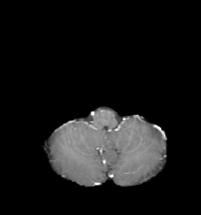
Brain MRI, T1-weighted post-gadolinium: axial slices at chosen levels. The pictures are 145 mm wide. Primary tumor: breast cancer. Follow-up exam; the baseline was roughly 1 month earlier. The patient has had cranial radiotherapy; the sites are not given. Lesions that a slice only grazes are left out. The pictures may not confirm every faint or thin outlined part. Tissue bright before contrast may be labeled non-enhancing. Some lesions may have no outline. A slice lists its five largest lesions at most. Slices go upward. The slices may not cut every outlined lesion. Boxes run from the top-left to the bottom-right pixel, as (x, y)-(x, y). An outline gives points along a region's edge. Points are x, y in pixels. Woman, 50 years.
Slice 1: No lesion marked on this slice.
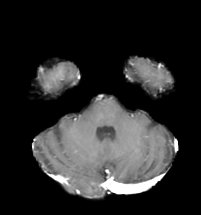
Slice 2: No lesion marked on this slice.
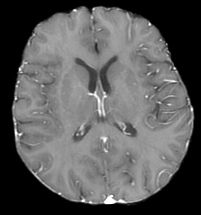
Slice 3: No metastasis is outlined at this level.
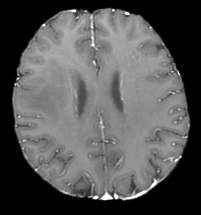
Slice 4: No lesion marked on this slice.
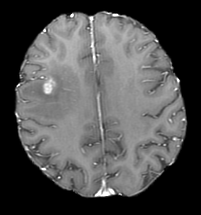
Slice 5: Faint lesion in the right frontoparietal region, 3 mm, (42, 118); enhancing lesion in the right frontal lobe, 14 × 11 mm, (49, 86).
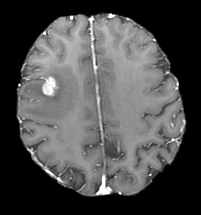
Slice 6: Lesion in the right frontal lobe, 3 mm, (28, 90); metastatic lesion in the right frontal lobe, 16 × 12 mm, (49, 86).
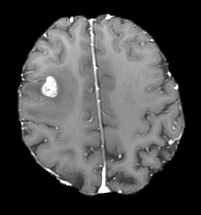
Slice 7: Enhancing lesion in the right frontal lobe, 17 × 14 mm, (49, 88).
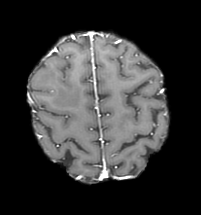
Slice 8: Poorly enhancing lesion in the left parietal lobe, 2 mm, (131, 167).
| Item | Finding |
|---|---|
| Metastases | 4, total 1.8 mL |
| Largest by volume | 17 × 14 mm in the right frontal lobe |